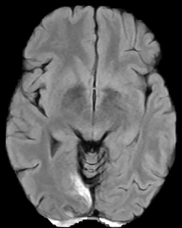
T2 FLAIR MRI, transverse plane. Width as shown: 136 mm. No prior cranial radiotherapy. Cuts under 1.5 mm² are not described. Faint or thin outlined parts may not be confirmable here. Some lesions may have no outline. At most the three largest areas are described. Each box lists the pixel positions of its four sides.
Bright signal of 28 × 17 mm, edema or treatment change, lies around the site of surgery in the right parieto-occipital region. Extent of the bright signal: box left=64, top=173, right=91, bottom=204.